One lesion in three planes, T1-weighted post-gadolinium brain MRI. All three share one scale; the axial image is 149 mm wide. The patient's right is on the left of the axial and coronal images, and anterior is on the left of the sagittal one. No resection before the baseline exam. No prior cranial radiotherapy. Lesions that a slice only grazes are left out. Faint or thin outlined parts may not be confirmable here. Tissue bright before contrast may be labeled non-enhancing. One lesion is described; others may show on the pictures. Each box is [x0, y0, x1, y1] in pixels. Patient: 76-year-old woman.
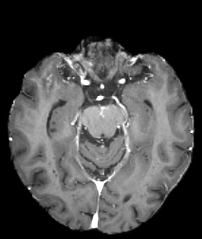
Axial: 8 × 5 mm in two parts, parts at box [100, 107, 105, 110] and box [100, 111, 104, 118].
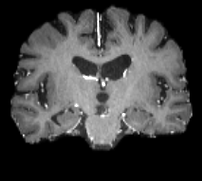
Coronal: 4 mm, box [100, 115, 105, 118].
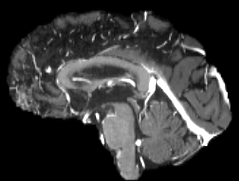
Sagittal: 8 × 3 mm, box [107, 113, 118, 117].
Findings: There is an enhancing lesion in the posterior fossa, near the midline. Overall size: 8 × 5 mm axially, 4 mm craniocaudally; volume 0.03 mL.